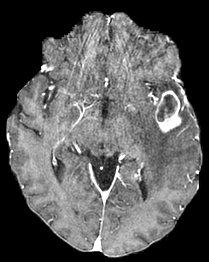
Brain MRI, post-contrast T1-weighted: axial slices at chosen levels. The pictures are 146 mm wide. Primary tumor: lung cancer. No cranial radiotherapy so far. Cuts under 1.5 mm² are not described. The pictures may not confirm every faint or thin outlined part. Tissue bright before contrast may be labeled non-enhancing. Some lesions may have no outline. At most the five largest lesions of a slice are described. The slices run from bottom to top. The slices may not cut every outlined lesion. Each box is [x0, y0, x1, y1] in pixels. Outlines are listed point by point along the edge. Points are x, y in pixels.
Slice 1: Ring-enhancing lesion in the left cerebral hemisphere, 31 × 21 mm.
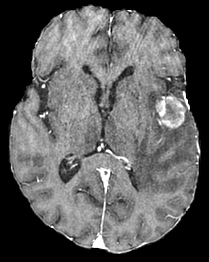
Slice 2: Ring-enhancing metastasis in the left cerebral hemisphere, 23 × 19 mm.
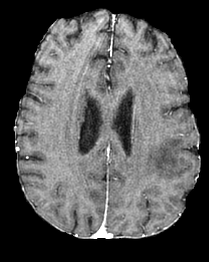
Slice 3: No lesion marked on this slice.
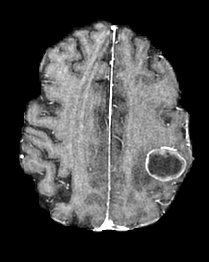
Slice 4: Ring-enhancing metastasis in the left frontoparietal region, 30 × 26 mm.
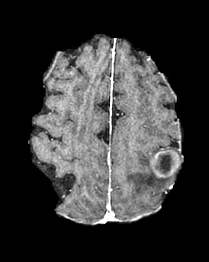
Slice 5: Centrally non-enhancing metastasis in the left frontoparietal region, 22 × 20 mm.
Number of metastases: two; total tumor volume 19 mL. The largest by volume, 31 × 21 mm, is in the left cerebral hemisphere.